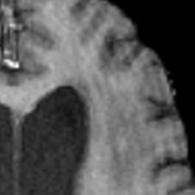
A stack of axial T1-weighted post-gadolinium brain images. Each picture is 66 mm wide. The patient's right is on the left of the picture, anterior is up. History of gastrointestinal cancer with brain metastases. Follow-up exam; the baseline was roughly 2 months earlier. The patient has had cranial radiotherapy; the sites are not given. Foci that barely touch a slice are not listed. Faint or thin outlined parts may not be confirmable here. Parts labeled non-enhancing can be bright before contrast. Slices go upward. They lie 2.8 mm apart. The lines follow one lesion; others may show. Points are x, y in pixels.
Slice 1: the lesion has no outline here.
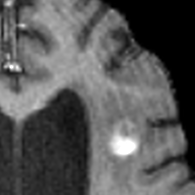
Slice 2: 13 × 10 mm, (124, 142).
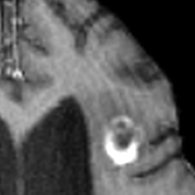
Slice 3: 17 × 13 mm, with a non-enhancing core, (122, 140).
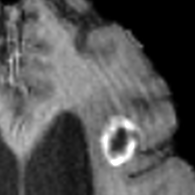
Slice 4: 17 × 14 mm, with a non-enhancing core, (119, 139).
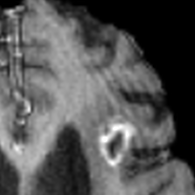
Slice 5: 16 × 13 mm, with a non-enhancing core, (115, 141).
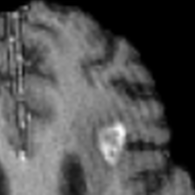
Slice 6: 14 × 9 mm, (111, 140).
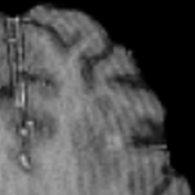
Slice 7: 5 mm, (114, 140).
{"lesion": "metastatic lesion in the left frontal lobe", "size": "17 × 14 mm axial, 17 mm high, 1.9 mL", "non-enhancing core": "23%"}